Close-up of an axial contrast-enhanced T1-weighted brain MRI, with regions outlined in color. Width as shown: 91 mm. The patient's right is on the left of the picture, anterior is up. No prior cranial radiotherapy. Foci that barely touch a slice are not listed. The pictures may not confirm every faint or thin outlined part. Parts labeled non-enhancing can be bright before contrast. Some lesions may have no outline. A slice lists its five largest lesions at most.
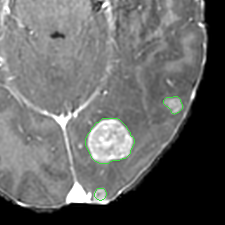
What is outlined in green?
There is an enhancing mass near the tentorium on the left, measuring 20 × 18 mm. In the left occipital lobe there is an enhancing lesion, 5 mm. There is an enhancing nodule in the left temporo-occipital region, measuring 8 × 7 mm.